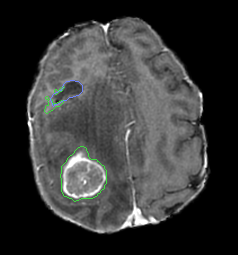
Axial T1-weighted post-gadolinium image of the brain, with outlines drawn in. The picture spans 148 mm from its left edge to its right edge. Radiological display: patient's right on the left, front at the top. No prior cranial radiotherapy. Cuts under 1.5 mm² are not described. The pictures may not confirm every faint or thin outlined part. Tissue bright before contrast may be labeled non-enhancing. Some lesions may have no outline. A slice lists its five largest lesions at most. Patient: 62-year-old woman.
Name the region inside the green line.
Enhancing tissue at the cavity margin, 19 × 10 mm in three parts, lies in the right frontal lobe. It is faint on this slice. In the right frontoparietal region there is a metastasis, 34 × 29 mm.
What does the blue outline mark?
A resection cavity of 22 × 11 mm lies in the right frontal lobe.